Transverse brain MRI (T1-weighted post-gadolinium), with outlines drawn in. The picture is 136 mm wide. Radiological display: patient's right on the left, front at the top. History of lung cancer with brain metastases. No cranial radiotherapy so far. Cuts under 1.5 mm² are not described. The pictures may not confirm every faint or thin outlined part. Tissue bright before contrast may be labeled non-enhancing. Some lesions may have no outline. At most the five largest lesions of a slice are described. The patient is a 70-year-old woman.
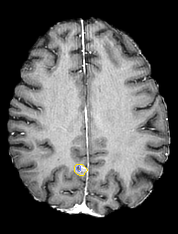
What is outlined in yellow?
An enhancing nodule, 10 × 8 mm, lies in the right parietal lobe. Its center does not enhance.
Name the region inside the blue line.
The non-enhancing core, 4 mm.